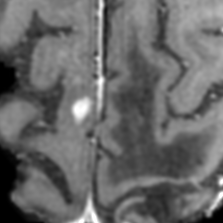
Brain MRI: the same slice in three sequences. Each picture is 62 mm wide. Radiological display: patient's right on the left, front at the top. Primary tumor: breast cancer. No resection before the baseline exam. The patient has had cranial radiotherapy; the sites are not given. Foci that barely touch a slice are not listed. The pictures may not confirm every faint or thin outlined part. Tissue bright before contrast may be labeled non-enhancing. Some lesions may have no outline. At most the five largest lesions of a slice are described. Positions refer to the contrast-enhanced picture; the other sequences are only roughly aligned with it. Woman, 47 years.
T1-weighted post-gadolinium image.
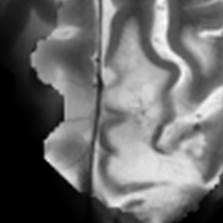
T2-weighted image.
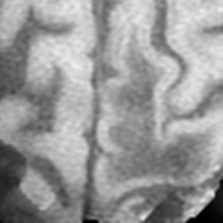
Pre-contrast T1-weighted image.
A metastasis, 10 × 6 mm, lies in the right frontal lobe. Bright T2/FLAIR signal (edema or treatment change) of 16 × 5 mm is outlined beside it.